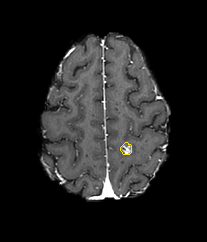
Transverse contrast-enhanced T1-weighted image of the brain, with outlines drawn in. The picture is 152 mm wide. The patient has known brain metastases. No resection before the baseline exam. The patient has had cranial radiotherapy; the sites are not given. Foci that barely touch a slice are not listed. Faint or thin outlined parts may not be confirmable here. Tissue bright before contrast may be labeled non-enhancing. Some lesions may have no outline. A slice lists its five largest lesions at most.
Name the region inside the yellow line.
A metastasis, 9 × 8 mm, lies in the left frontoparietal region.